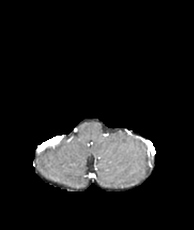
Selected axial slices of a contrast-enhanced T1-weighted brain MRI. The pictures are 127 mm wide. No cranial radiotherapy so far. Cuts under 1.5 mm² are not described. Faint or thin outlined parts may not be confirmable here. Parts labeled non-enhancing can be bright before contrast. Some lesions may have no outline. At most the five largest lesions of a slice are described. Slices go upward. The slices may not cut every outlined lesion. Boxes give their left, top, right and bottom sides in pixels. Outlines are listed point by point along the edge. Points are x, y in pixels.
Slice 1: No lesion marked on this slice.
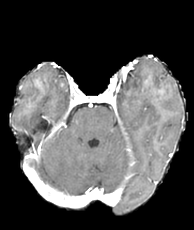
Slice 2: Enhancing nodule in the right temporal lobe, 4 mm, box left=60, top=82, right=65, bottom=87.
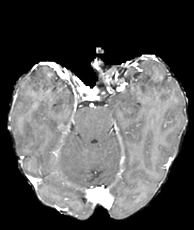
Slice 3: Enhancing nodule in the right temporal lobe, 4 mm, box left=47, top=73, right=52, bottom=78.
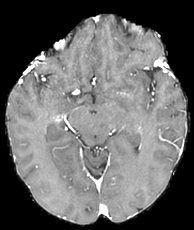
Slice 4: No metastasis recorded here.
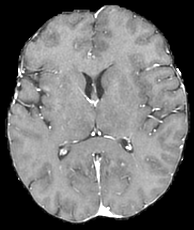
Slice 5: Faint lesion in the right fronto-insular region, 5 × 4 mm, outline (47, 85) (50, 87) (50, 92) (43, 90) (43, 87).
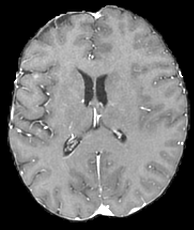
Slice 6: Enhancing nodule in the right frontal lobe, 4 mm, box left=33, top=74, right=38, bottom=79; faint lesion in the right temporoparietal region, 4 mm, box left=37, top=128, right=42, bottom=132.
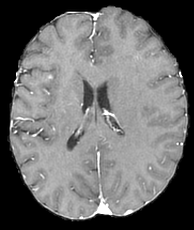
Slice 7: Faint lesion in the right temporoparietal region, 4 mm, box left=21, top=136, right=27, bottom=140; metastasis in the right frontal lobe, 4 mm, box left=47, top=75, right=53, bottom=79.
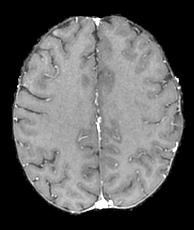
Slice 8: Enhancing nodule in the right frontal lobe, 4 mm, box left=52, top=30, right=58, bottom=35.
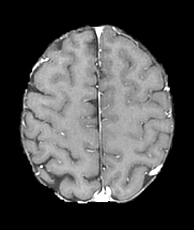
Slice 9: Faint lesion in the right frontoparietal region, 4 mm, box left=84, top=137, right=90, bottom=142.
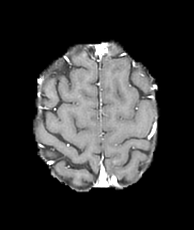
Slice 10: No lesion marked on this slice.
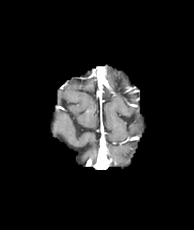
Slice 11: Faint lesion in the right frontal lobe, 3 mm, box left=86, top=109, right=90, bottom=113.
- Outlined metastases on these slices: ten.
- The largest by volume, 6 × 3 mm, is in the right frontoparietal region.